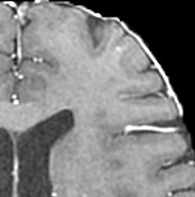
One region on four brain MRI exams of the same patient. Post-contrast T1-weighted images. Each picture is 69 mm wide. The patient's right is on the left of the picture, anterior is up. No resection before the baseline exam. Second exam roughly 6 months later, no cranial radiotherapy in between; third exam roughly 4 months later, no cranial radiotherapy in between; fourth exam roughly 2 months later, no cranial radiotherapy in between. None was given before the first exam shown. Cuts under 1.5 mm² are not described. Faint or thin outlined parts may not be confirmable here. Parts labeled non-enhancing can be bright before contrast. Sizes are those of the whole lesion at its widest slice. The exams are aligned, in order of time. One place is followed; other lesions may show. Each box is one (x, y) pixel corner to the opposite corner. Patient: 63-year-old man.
First exam: 2 mm, 0.004 mL, box (116, 47) to (121, 51).
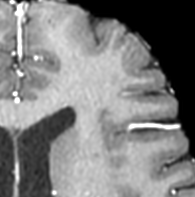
Second exam: no lesion outlined at this place.
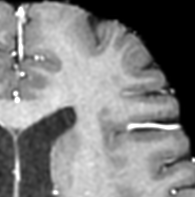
Third exam: no lesion outlined at this place.
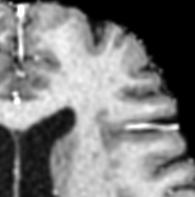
Fourth exam: no lesion outlined at this place.
A metastasis in the left frontal lobe is followed. On the second exam, it is not outlined any more (2 mm before). On the third exam, it still has no outline. On the fourth exam, it still has no outline.